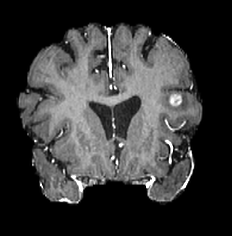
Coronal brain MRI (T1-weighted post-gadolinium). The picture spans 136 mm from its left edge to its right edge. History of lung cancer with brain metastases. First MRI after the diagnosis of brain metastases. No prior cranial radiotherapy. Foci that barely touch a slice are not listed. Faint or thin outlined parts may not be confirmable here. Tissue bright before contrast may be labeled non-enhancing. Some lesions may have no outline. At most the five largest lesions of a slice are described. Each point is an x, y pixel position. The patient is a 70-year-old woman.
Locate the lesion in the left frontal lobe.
(175, 99).
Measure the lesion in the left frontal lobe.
About 9 × 9 mm.